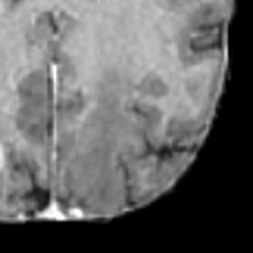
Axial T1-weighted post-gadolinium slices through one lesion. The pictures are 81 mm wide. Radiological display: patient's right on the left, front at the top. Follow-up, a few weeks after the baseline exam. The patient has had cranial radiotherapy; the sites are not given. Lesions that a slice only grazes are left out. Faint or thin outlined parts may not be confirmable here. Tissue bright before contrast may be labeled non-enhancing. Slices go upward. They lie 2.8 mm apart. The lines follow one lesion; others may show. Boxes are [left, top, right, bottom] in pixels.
Slice 1: the lesion has no outline here.
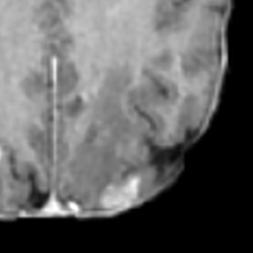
Slice 2: 15 × 10 mm, box [100, 176, 141, 209].
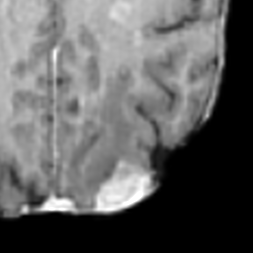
Slice 3: 21 × 14 mm, box [93, 160, 152, 211].
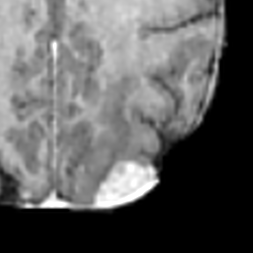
Slice 4: 24 × 14 mm, box [93, 160, 156, 209].
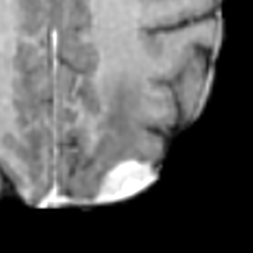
Slice 5: 22 × 12 mm, box [93, 158, 156, 204].
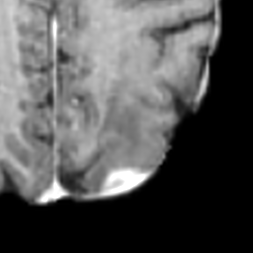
Slice 6: 15 × 9 mm, box [104, 167, 148, 196].
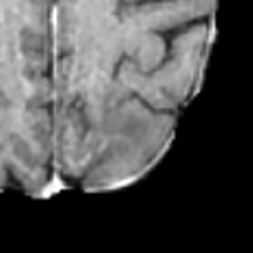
Slice 7: 9 × 5 mm, box [108, 176, 134, 189].
The images show a metastasis in the left parieto-occipital region. Overall size: 24 × 14 mm axially, 17 mm craniocaudally; volume 2.2 mL.